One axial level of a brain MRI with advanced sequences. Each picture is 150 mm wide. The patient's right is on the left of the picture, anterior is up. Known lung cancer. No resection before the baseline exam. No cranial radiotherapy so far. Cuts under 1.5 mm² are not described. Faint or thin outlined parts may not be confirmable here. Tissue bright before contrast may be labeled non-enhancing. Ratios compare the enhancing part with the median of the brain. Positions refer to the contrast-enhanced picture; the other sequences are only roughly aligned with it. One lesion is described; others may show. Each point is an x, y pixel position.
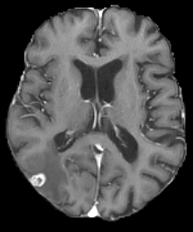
Contrast-enhanced T1-weighted image.
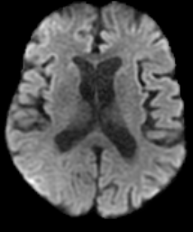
Diffusion-weighted image.
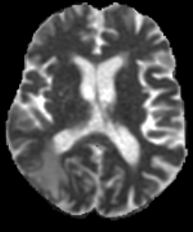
ADC map.
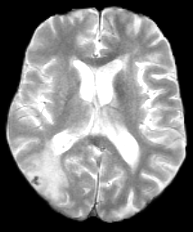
Susceptibility-weighted image.
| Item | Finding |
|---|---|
| Lesion | metastasis in the right parieto-occipital region, 14 × 13 mm, non-enhancing center; (38, 180) |
| ADC | ratio 1.2 |
| Susceptibility | no marked signal loss |